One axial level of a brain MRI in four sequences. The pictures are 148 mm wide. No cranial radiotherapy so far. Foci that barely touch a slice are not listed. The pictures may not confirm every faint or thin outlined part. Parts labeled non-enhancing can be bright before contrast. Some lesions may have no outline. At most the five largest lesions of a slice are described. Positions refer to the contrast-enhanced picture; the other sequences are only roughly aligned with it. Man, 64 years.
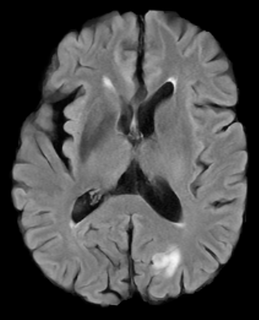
T2 FLAIR image.
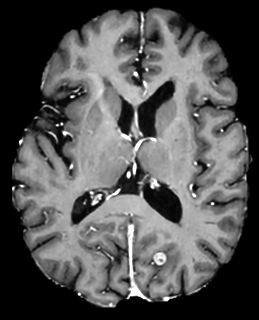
Contrast-enhanced T1-weighted image.
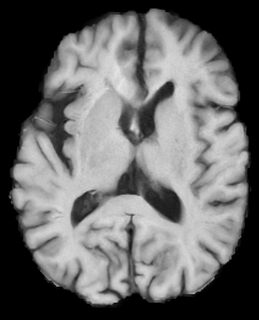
Unenhanced T1-weighted image.
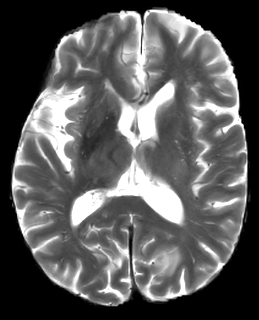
T2-weighted image.
A metastasis in the left parieto-occipital region measures 9 × 8 mm. It is partly non-enhancing. T2/FLAIR-bright signal around it, in keeping with edema, spans 20 × 14 mm.